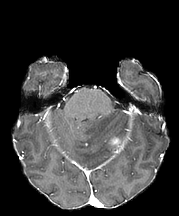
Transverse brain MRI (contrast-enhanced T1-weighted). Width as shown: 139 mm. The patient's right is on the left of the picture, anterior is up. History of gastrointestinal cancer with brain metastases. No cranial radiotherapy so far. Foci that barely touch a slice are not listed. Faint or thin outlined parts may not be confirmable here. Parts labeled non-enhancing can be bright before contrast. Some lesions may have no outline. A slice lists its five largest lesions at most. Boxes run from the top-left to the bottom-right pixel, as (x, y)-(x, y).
Findings: A metastasis, 3 mm, lies in the cerebellum near the midline. In the picture: box (85, 143)-(89, 146).
Impression: Enhancing lesion in the cerebellum near the midline.